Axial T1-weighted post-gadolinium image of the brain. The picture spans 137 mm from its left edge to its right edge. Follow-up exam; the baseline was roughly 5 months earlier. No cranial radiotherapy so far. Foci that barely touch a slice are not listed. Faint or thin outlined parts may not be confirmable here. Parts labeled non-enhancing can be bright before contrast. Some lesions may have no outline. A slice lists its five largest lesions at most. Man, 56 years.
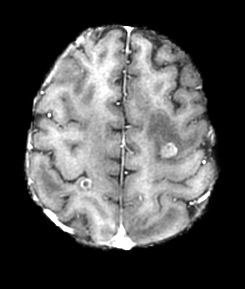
{"lesions on this slice": 2, "lesion 1": "enhancing nodule in the right frontoparietal region, 7 × 6 mm, rim-enhancing", "lesion 2": "enhancing metastasis in the left frontal lobe, 10 × 9 mm"}